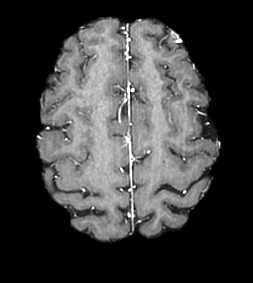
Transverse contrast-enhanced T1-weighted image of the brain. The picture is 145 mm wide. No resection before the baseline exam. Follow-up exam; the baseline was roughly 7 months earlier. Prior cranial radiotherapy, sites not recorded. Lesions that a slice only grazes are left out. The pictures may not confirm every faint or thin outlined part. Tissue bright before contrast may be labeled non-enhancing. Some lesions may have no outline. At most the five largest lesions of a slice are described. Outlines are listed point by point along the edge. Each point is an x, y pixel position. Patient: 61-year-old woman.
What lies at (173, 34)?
There is an enhancing metastasis at the surface of the left frontal lobe, measuring 6 × 4 mm.
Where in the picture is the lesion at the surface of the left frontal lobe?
Outline (171, 31) (177, 33) (179, 38) (174, 39) (171, 36).